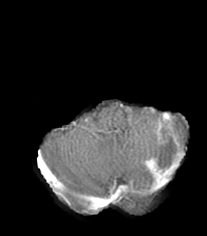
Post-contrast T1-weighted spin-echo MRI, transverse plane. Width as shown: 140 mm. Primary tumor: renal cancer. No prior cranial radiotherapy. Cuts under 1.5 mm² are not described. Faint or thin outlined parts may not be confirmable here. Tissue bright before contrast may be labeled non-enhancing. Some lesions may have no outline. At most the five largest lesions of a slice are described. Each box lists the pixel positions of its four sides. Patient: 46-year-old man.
{"cavity": "in the left cerebellar hemisphere, 43 × 21 mm; box left=150, top=114, right=181, bottom=176", "lesion 1": "enhancement along the surgical cavity in the left cerebellar hemisphere, 14 × 7 mm in two parts; parts at box left=144, top=159, right=155, bottom=169 and box left=154, top=175, right=157, bottom=178"}